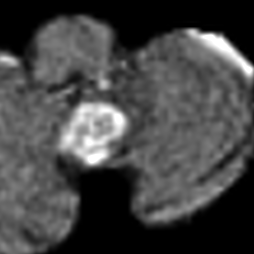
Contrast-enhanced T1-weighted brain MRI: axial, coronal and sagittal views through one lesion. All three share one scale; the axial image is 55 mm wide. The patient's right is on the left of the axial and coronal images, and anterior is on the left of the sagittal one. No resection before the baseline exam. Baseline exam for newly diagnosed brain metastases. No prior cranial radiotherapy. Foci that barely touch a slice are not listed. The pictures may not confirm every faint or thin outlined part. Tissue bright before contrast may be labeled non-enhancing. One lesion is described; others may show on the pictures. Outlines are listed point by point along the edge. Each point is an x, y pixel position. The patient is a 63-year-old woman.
Axial: 16 × 14 mm, outline 81,103 111,103 126,115 122,141 107,148 100,165 81,164 60,145 61,127.
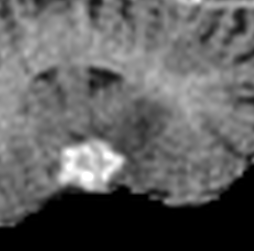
Coronal: 15 × 11 mm, outline 94,138 111,142 123,154 126,162 115,181 103,188 60,181 61,153 71,142.
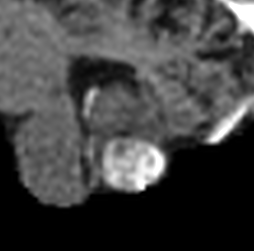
Sagittal: 14 × 12 mm, outline 116,137 154,142 166,154 164,174 145,190 103,180 103,146.
There is a metastasis in the cerebellum near the midline. Overall size: 16 × 14 mm axially, 11 mm craniocaudally; volume 1.1 mL. The non-enhancing core makes up 11% of its volume.